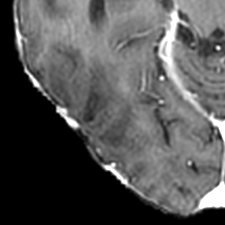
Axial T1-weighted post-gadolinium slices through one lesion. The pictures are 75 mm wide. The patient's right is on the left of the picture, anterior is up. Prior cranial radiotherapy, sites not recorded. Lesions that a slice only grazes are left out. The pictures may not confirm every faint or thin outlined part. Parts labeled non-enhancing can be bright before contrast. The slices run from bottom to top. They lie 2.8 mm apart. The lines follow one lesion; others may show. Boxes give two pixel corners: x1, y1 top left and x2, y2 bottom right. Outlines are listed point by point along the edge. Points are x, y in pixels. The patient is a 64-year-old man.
Slice 1: the lesion has no outline here.
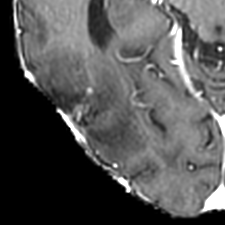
Slice 2: 7 × 4 mm in two parts, parts at box x1=69 y1=116 x2=73 y2=121 and box x1=73 y1=104 x2=86 y2=120.
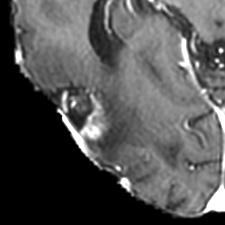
Slice 3: 20 × 12 mm in two parts, parts at box x1=62 y1=92 x2=79 y2=112 and box x1=81 y1=94 x2=106 y2=140.
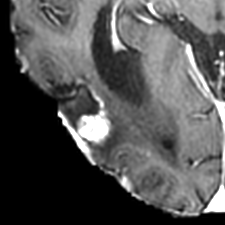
Slice 4: 19 × 12 mm, box x1=77 y1=88 x2=113 y2=144.
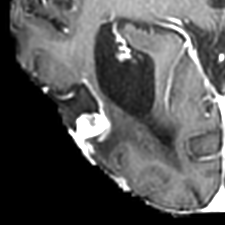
Slice 5: 26 × 18 mm in two parts, parts at box x1=58 y1=93 x2=73 y2=100 and outline 84,78 102,96 107,116 113,122 113,128 102,142 96,138 88,142 92,145 92,154 84,147 83,140 75,135 75,119 81,113 91,114 98,110 98,105 88,92 83,82.
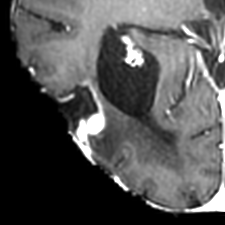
Slice 6: 22 × 14 mm in two parts, parts at box x1=62 y1=94 x2=74 y2=102 and outline 84,81 96,88 98,96 102,100 102,110 107,119 104,129 97,136 90,136 88,138 90,141 89,148 84,147 79,137 79,122 96,112 96,105 92,102 91,95 83,86.
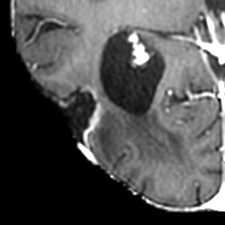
Slice 7: 21 × 14 mm in three parts, parts at outline 72,97 75,97 75,101 69,106 63,107 59,105 60,102 67,102 and outline 97,102 102,105 100,125 88,133 87,144 83,141 83,131 87,128 92,109 and outline 86,86 90,86 92,90 97,93 96,99 92,98 92,94 87,90.
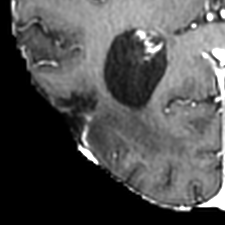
Slice 8: 16 × 7 mm in three parts, parts at box x1=59 y1=106 x2=74 y2=116 and outline 89,124 92,125 88,131 88,134 86,137 86,139 88,142 87,147 84,145 81,137 83,134 83,127 84,125 88,125 and box x1=84 y1=115 x2=92 y2=121.
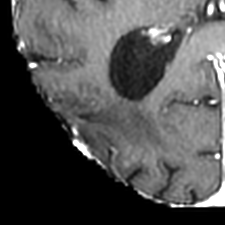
Slice 9: 5 × 4 mm, faint, box x1=67 y1=117 x2=83 y2=129.
There is enhancing tissue at the cavity margin in the right cerebral hemisphere. It extends over 26 mm in the axial plane and 21 mm in height; volume 1.5 mL.